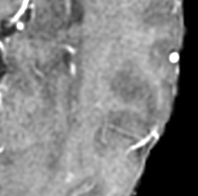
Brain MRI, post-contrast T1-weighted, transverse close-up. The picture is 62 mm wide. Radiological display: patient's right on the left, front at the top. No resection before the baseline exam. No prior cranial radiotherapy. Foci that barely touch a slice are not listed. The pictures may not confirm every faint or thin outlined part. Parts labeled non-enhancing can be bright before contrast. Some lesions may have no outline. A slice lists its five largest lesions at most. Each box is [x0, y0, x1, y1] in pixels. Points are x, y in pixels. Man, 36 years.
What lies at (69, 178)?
There is an enhancing lesion in the left temporo-occipital region, measuring 4 mm.
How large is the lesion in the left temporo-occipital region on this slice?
About 4 mm.
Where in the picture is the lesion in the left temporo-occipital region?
Box [65, 172, 74, 185].